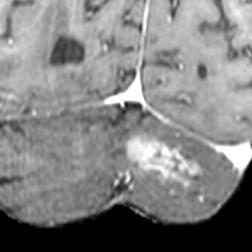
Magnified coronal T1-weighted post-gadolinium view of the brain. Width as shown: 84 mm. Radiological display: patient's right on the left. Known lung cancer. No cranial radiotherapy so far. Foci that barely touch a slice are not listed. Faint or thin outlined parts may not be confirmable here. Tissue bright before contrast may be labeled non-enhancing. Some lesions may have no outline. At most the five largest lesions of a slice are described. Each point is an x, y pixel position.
{"lesion 1": "lesion in the left cerebellar hemisphere, 28 × 15 mm, with a part labeled non-enhancing; (148, 149)"}